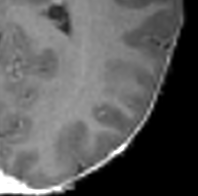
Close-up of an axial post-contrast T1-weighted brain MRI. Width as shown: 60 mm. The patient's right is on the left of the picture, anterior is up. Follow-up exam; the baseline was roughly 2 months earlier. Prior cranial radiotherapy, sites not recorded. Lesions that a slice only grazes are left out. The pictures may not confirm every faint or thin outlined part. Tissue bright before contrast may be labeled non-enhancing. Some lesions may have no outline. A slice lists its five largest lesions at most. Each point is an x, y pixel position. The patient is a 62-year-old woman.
Findings: Over the left parieto-occipital region there is a sheet-like enhancing lesion, 47 mm from end to end in three parts. In the picture: parts at (69, 184) and (148, 111) and (160, 84). A faint lesion, 2 mm, lies in the left temporal lobe. Location in the picture: (171, 47).
Impression: Multiple brain metastases.